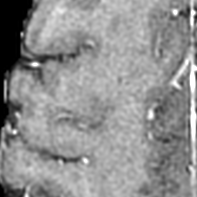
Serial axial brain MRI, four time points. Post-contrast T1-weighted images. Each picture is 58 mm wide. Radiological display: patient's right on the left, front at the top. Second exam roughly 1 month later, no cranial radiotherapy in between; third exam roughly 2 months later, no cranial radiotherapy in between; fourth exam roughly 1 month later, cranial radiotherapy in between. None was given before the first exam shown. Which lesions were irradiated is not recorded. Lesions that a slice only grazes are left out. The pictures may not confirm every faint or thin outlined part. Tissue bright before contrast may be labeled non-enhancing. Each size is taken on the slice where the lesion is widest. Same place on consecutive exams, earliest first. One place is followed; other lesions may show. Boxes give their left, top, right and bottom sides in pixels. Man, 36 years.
First exam: no lesion outlined at this place.
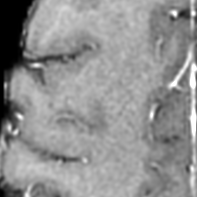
Second exam: no lesion outlined at this place.
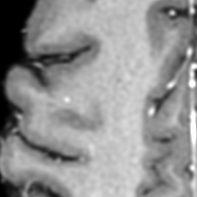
Third exam: 3 mm, 0.007 mL, box left=63, top=96, right=72, bottom=103.
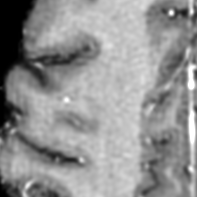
Fourth exam: 3 mm, 0.007 mL, box left=63, top=96, right=70, bottom=103.
- The images follow a lesion in the right frontal lobe.
- On the second exam, it has no outline yet.
- On the third exam, it is new, measuring 3 mm.
- On the fourth exam, it measures 3 mm, previously 3 mm (volume 0.007 to 0.007 mL).